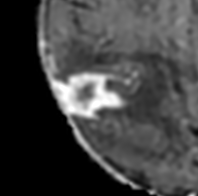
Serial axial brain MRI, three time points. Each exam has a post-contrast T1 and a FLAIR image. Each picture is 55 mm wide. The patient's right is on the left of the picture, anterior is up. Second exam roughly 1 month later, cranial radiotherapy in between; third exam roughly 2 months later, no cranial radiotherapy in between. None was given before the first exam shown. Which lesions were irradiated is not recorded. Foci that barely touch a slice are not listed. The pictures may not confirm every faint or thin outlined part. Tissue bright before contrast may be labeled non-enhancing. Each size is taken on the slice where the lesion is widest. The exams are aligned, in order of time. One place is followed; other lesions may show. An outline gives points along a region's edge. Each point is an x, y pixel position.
First exam: 20 × 13 mm, 1.9 mL, outline 78,72 104,72 108,83 124,99 124,107 99,118 70,112 61,89 65,79.
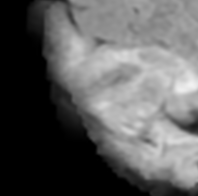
First exam, FLAIR: edema 49 × 31 mm at this level, 25 mL in all.
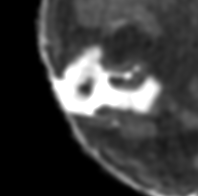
Second exam: 30 × 17 mm, 5.3 mL, outline 88,44 104,49 109,69 141,67 162,85 148,116 104,108 95,115 76,115 65,107 57,83 67,60.
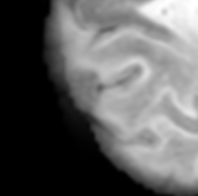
Second exam, FLAIR: edema 62 × 44 mm at this level, 98 mL in all.
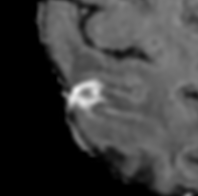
Third exam: 12 × 9 mm, 0.47 mL, outline 90,77 101,81 104,102 89,112 68,107 67,95 73,86.
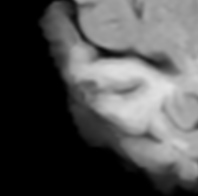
Third exam, FLAIR: edema 31 × 18 mm at this level, 8.0 mL in all.
- Target: a metastasis in the right parietal lobe.
- On the second exam, it is larger: 30 mm, previously 20 mm (volume 1.9 to 5.3 mL).
- On the third exam, it is smaller: 12 mm, previously 30 mm.
- Over the same time the edema decreased from 25 to 8.0 mL.